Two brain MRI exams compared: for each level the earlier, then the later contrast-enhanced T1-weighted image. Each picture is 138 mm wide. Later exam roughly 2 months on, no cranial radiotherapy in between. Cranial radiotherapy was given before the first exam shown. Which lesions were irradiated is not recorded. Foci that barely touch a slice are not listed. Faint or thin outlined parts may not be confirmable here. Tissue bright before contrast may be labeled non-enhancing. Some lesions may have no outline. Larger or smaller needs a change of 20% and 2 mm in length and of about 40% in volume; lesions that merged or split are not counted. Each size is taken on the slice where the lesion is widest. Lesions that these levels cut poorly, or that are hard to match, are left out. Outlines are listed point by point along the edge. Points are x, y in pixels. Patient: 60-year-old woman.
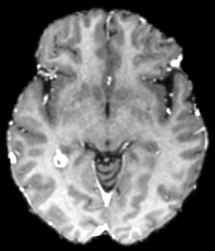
Level 1, earlier: lesion in the right cerebral hemisphere, 11 mm.
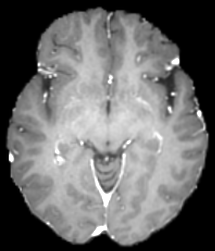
Level 1, later: the lesion in the right cerebral hemisphere decreased from 11 to 8 mm.
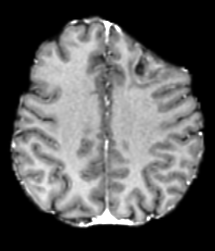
Level 2, earlier: enhancement along the surgical cavity in the left frontal lobe, 16 mm, faint.
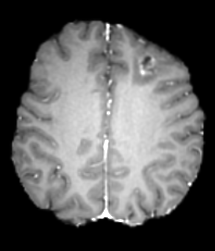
Level 2, later: the enhancing tissue at the cavity margin in the left frontal lobe decreased from 16 to 11 mm (volume 0.40 to 0.20 mL).
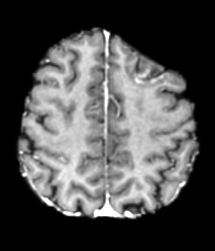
Level 3, earlier: enhancement along the surgical cavity in the left frontal lobe, 8 mm, outline 134,77 138,80 143,82 143,85 137,85.
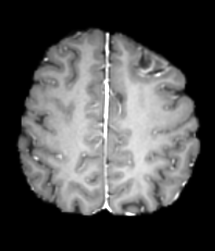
Level 3, later: the enhancement along the surgical cavity in the left frontal lobe is no longer outlined (previously 8 mm).
Outlined metastases on the whole exam apart from tissue at the site of surgery: one earlier, one now. Their total volume went from 0.30 to 0.08 mL. Among the lesions described: two smaller and one no longer outlined.